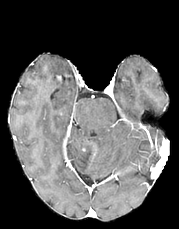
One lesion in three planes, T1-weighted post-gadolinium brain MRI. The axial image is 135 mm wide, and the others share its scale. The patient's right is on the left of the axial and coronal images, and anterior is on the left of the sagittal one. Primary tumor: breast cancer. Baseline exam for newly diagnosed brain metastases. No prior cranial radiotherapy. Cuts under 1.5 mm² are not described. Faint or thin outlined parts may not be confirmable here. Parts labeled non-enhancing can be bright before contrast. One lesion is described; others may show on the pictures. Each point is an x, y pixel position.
Axial: 5 × 4 mm, (83, 149).
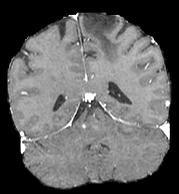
Coronal: 6 × 4 mm, (83, 125).
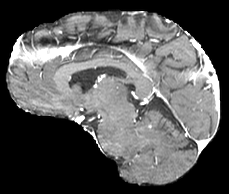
Sagittal: 6 × 4 mm, (150, 126).
Findings: The images show an enhancing metastasis in the right medial cerebellum. Overall size: 5 × 4 mm axially, 6 mm craniocaudally; volume 0.04 mL.